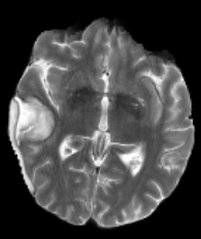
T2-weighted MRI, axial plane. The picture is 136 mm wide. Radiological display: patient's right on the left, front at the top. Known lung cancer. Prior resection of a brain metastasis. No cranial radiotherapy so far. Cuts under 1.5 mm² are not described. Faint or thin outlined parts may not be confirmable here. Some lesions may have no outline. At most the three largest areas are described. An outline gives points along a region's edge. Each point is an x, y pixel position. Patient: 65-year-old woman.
The surgical cavity in the right cerebral hemisphere is bordered by 15 × 6 mm of bright signal, edema or treatment change. Extent of the bright signal: outline 56,129 59,129 59,134 57,135 56,141 51,145 42,144.